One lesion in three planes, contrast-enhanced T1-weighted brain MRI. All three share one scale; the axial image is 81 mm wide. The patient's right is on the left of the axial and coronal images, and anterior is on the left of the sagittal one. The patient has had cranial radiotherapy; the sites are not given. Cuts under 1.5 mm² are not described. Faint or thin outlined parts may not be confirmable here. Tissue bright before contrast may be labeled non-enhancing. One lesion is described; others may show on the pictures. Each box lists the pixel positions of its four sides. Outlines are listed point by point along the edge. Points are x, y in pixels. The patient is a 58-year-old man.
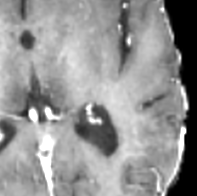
Axial: 19 × 15 mm, faint, box left=135, top=117, right=181, bottom=154.
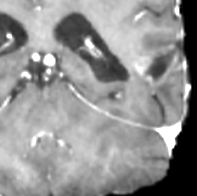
Coronal: 20 × 15 mm, outline (170, 47) (174, 47) (175, 51) (173, 56) (169, 54) (166, 56) (161, 54) (154, 59) (151, 68) (146, 72) (147, 74) (150, 74) (156, 81) (168, 68) (169, 63) (179, 59) (179, 69) (162, 86) (151, 86) (132, 69) (132, 63) (138, 57) (154, 50) (163, 50).
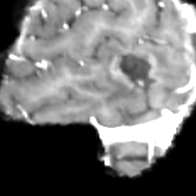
Sagittal: 21 × 18 mm in two parts, faint, parts at outline (115, 55) (121, 58) (120, 66) (129, 80) (135, 84) (145, 81) (144, 86) (139, 86) (130, 90) (126, 85) (112, 76) (110, 62) and outline (129, 47) (147, 50) (156, 56) (156, 59) (159, 61) (159, 70) (156, 72) (154, 79) (151, 80) (149, 78) (150, 65) (147, 57) (135, 56) (131, 52) (126, 56) (117, 54).
Findings: The images show enhancement along the surgical cavity in the left temporal lobe. It extends over 19 mm in the axial plane and 18 mm in height; volume 1.9 mL.